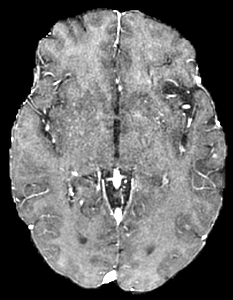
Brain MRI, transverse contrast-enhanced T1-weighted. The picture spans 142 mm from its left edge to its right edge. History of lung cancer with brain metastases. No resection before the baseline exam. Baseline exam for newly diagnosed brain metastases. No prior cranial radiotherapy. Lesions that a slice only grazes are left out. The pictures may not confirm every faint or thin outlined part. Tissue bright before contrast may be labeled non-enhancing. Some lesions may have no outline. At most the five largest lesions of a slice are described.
An enhancing lesion in the left temporal lobe measures 4 mm.